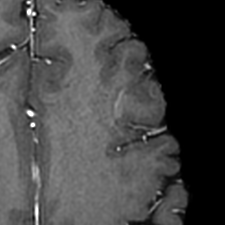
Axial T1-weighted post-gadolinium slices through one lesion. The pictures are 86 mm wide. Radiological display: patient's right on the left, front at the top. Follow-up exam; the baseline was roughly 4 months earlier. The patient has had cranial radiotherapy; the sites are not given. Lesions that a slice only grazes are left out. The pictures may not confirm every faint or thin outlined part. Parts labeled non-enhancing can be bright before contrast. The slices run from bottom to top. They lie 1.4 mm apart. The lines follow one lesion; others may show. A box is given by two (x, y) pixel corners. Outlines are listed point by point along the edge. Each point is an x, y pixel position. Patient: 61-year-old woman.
Slice 1: the lesion has no outline here.
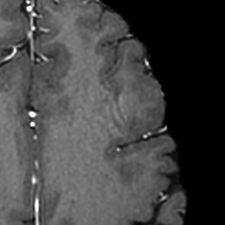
Slice 2: 4 mm, faint, box (160, 87)-(165, 96).
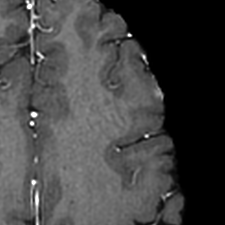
Slice 3: 6 × 3 mm, outline (159, 85) (160, 90) (163, 93) (163, 99) (160, 99) (156, 95) (156, 88).
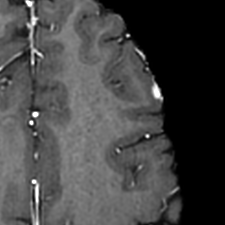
Slice 4: 8 × 4 mm, outline (154, 83) (158, 85) (160, 95) (163, 97) (162, 103) (155, 100) (150, 92) (150, 87).
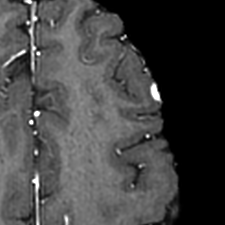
Slice 5: 9 × 4 mm, outline (154, 81) (162, 102) (161, 105) (150, 96) (150, 86).
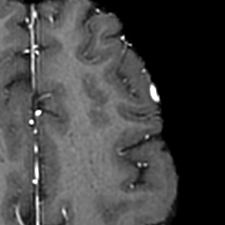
Slice 6: 8 × 4 mm, outline (151, 84) (156, 86) (156, 92) (160, 96) (158, 103) (150, 98) (148, 90).
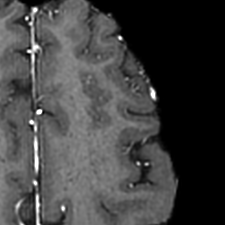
Slice 7: 5 × 3 mm, outline (151, 87) (157, 92) (156, 100) (149, 96).
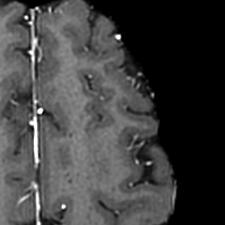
Slice 8: 2 mm, box (151, 94)-(154, 98).
- The images show an enhancing lesion at the surface of the left frontal lobe.
- It measures 9 × 4 mm in the axial plane and 9 mm in total height, with a volume of 0.12 mL.